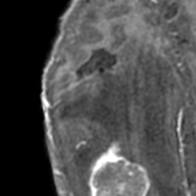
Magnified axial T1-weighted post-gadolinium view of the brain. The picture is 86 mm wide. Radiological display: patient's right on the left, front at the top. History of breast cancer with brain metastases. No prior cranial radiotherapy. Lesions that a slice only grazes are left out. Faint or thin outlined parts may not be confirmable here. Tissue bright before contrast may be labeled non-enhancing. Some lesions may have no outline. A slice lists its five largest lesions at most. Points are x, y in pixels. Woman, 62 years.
{"cavity": "in the right frontal lobe, 21 × 11 mm; (100, 59)", "lesion 1": "enhancing tissue at the cavity margin in the right frontal lobe, 22 × 9 mm in four parts, faint; largest parts at (59, 93) and (73, 84) and (72, 72)", "lesion 2": "enhancing lesion in the right frontoparietal region, 29 × 27 mm in the part shown; (111, 173)"}